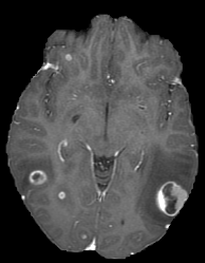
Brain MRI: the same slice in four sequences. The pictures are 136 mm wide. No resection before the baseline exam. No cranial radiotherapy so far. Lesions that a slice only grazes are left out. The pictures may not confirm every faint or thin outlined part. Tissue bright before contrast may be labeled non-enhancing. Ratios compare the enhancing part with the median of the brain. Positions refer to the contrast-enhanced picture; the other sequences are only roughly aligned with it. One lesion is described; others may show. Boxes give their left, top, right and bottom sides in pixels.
T1-weighted post-gadolinium image.
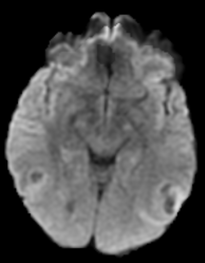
Diffusion-weighted image.
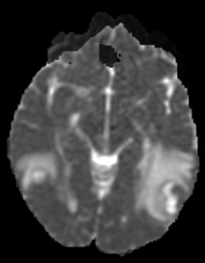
ADC map.
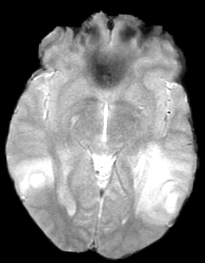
Susceptibility-weighted image.
- There is a ring-enhancing lesion in the left temporoparietal region, measuring 24 × 22 mm. It enhances as a rim around a non-enhancing center. Position: box left=156, top=181, right=188, bottom=217.
- The ADC of the enhancing part is about 1.8 times that of brain.
- There is no marked susceptibility signal loss in it.